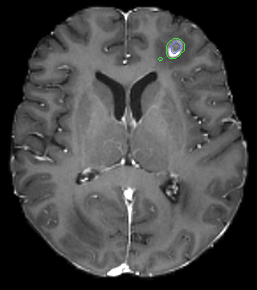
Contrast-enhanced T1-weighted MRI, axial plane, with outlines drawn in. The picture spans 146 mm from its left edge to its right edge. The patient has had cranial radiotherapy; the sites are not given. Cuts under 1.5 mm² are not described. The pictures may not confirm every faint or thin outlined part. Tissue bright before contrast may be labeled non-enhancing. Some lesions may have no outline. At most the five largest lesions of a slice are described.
Green: tumor; blue: non-enhancing core.
There is a poorly enhancing lesion in the left frontal lobe, measuring 2 mm. An enhancing lesion in the left frontal lobe measures 12 × 10 mm. A non-enhancing core lies within it.